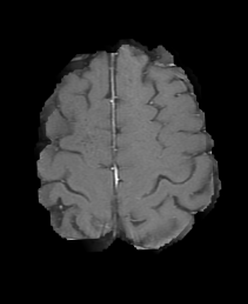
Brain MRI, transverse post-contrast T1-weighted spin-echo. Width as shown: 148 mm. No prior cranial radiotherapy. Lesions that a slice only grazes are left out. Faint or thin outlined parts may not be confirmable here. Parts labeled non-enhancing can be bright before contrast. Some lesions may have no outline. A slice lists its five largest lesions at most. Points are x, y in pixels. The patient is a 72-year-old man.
- An enhancing metastasis, 11 × 3 mm, lies in the paramedian frontoparietal region. Position: (117, 172).